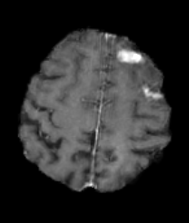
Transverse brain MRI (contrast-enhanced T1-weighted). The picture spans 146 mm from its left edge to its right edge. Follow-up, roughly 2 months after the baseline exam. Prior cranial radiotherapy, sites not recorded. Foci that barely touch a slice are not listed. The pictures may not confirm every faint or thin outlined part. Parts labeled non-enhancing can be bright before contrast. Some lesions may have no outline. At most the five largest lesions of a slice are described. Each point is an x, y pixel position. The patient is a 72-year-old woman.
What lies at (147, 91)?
There is an enhancing metastasis in the left frontal lobe, measuring 19 × 8 mm.
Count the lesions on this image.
Two: 24 × 13 mm in the left frontal lobe and 19 × 8 mm in the left frontal lobe.